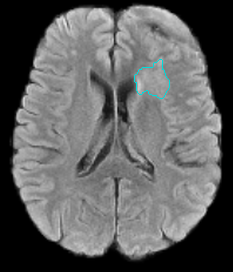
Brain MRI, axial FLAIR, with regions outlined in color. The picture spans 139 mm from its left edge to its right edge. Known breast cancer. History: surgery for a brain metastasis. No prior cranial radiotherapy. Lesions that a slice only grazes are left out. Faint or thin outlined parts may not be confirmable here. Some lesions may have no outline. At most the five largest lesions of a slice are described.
Cyan: edema.